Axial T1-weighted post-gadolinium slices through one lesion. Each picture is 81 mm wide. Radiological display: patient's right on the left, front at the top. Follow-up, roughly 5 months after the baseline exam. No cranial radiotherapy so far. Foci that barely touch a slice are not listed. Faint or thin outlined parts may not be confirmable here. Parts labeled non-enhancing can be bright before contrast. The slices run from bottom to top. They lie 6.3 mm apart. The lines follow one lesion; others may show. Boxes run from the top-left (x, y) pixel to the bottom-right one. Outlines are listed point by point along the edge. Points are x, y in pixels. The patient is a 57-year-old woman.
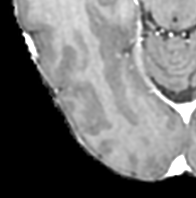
Slice 1: the lesion has no outline here.
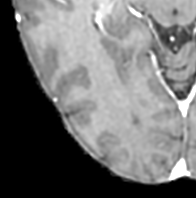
Slice 2: 44 mm from end to end in five parts, faint, largest parts at outline 75,136 78,137 81,141 83,141 83,144 91,151 91,154 86,150 83,149 82,146 80,146 79,142 75,139 and outline 112,167 114,169 121,171 126,175 129,175 130,178 125,178 121,175 116,174 110,169 and box (140, 180) to (150, 183).
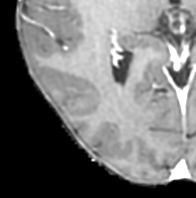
Slice 3: the lesion has no outline here.
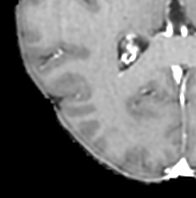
Slice 4: 34 mm from end to end in three parts, faint, parts at outline 85,146 88,146 91,149 94,150 96,154 108,161 113,166 116,166 117,168 120,171 114,170 111,166 108,166 105,163 101,163 100,161 97,158 94,157 and box (121, 171) to (125, 175) and box (144, 180) to (160, 181).
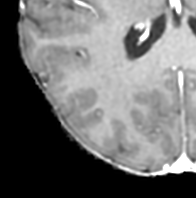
Slice 5: 42 mm from end to end in five parts, largest parts at outline 89,149 94,149 98,154 101,154 103,156 107,157 109,159 109,163 104,160 99,158 96,154 92,154 and outline 113,163 117,163 122,166 125,166 128,170 130,171 123,171 and box (131, 171) to (146, 175).
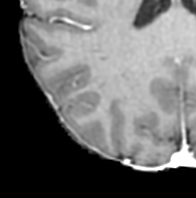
Slice 6: 47 mm from end to end in two parts, parts at outline 61,118 68,123 71,124 75,131 80,135 84,141 86,141 92,146 96,146 100,149 103,149 107,154 111,154 113,159 104,157 101,154 97,153 94,150 90,149 86,145 83,144 83,142 76,138 74,136 74,134 66,127 65,124 and box (124, 161) to (164, 172).
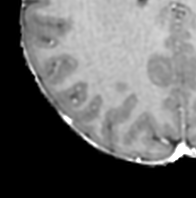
Slice 7: 61 mm from end to end in five parts, largest parts at outline 60,112 64,113 66,117 71,121 73,127 67,124 66,122 62,119 62,117 59,115 and outline 77,131 84,133 90,140 96,144 108,149 108,152 107,153 99,149 96,149 87,141 85,141 and box (126, 158) to (141, 163).
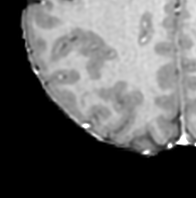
Slice 8: 4 mm, box (92, 132) to (100, 138).
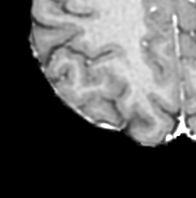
Slice 9: the lesion has no outline here.
{"lesion": "thin, surface-based enhancing metastasis over the right parieto-occipital region", "size": "61 mm in the axial plane and 42 mm in height, 1.6 mL"}